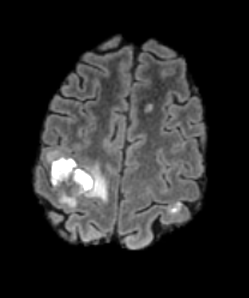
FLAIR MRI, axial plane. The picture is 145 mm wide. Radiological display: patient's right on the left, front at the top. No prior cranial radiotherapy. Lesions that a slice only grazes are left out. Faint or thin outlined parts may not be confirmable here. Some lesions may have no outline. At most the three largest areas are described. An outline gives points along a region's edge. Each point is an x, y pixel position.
A lesion of 30 × 23 mm in the right frontoparietal region has surrounding bright signal, in keeping with edema, over 34 × 27 mm. Extent of the bright signal: outline (92, 161) (99, 161) (102, 166) (102, 171) (108, 180) (108, 201) (104, 203) (94, 199) (81, 199) (79, 201) (79, 204) (74, 208) (69, 208) (66, 205) (60, 204) (59, 195) (62, 195) (66, 199) (75, 199) (81, 193) (87, 193) (95, 186) (94, 177) (87, 169) (80, 163). A further patch of bright signal, 13 × 8 mm, borders the same lesion. Extent of the bright signal: outline (47, 150) (60, 150) (65, 155) (55, 157) (51, 163) (45, 161) (43, 156). Bright signal of 6 × 3 mm, edema or treatment change, borders a 9 × 7 mm lesion in the left frontoparietal region. Extent of the bright signal: outline (178, 208) (180, 208) (180, 211) (179, 212) (175, 214) (172, 214) (171, 213) (171, 210) (175, 211) (176, 209).